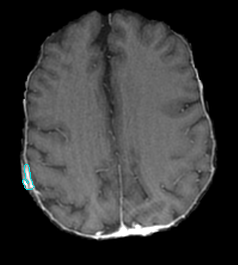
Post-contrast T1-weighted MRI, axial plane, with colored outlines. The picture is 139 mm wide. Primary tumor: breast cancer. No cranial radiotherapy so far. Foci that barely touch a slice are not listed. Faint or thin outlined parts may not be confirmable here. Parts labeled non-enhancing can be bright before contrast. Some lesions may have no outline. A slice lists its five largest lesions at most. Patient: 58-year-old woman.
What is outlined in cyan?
A sheet-like enhancing lesion over the right parietal region measures 14 mm long and up to 4 mm thick.